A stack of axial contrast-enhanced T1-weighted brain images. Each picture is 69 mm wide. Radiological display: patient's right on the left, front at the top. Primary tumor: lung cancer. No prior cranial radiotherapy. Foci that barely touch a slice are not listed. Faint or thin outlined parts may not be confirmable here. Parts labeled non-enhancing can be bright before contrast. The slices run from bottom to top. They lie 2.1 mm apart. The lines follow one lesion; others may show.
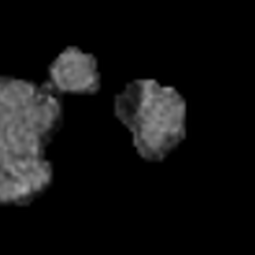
Slice 1: the lesion has no outline here.
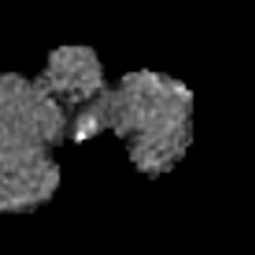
Slice 2: 2 mm.
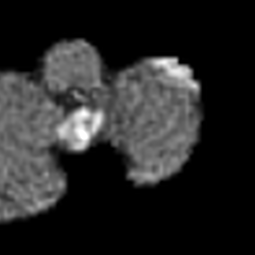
Slice 3: 14 × 10 mm.
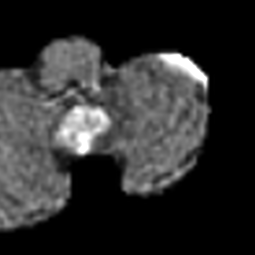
Slice 4: 16 × 14 mm, with a non-enhancing core.
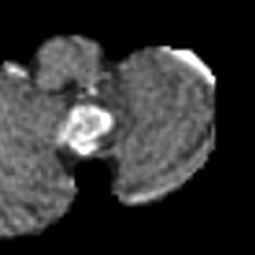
Slice 5: 16 × 14 mm, with a non-enhancing core.
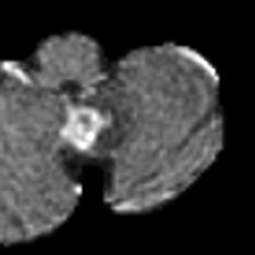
Slice 6: 14 × 12 mm, with a non-enhancing core.
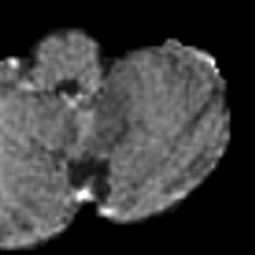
Slice 7: 7 × 5 mm.
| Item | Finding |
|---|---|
| Lesion | metastasis in the cerebellum near the midline |
| Size | 16 × 14 mm axial, 11 mm high, 1.1 mL |
| Non-enhancing core | 11% |